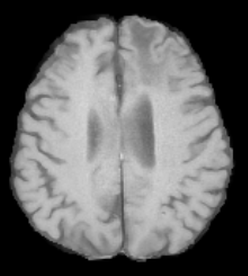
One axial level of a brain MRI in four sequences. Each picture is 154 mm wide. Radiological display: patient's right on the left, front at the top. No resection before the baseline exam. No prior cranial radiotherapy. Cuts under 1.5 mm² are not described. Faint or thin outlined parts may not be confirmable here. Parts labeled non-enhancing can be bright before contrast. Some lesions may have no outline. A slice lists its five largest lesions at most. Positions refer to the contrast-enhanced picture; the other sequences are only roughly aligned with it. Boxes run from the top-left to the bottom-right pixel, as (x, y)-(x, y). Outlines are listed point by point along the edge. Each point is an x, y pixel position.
Unenhanced T1-weighted image.
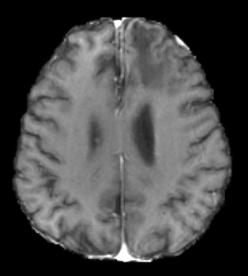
Contrast-enhanced T1-weighted image.
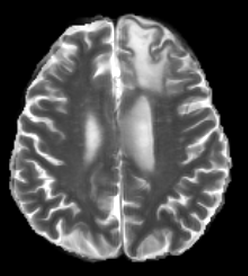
T2-weighted image.
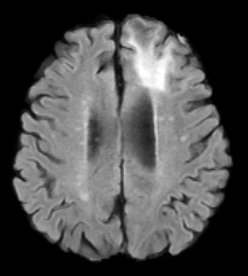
T2 FLAIR image.
A lesion, 3 mm, lies in the right frontal lobe. It barely stands out from the surrounding brain here. Location in the picture: box (97, 139)-(99, 143). A thin, surface-based enhancing metastasis over the left frontal region measures 13 mm long and up to 3 mm thick. Position: outline (175, 35) (177, 35) (177, 36) (180, 38) (186, 45) (188, 46) (189, 51) (185, 48) (183, 48) (182, 46) (178, 45) (178, 44) (174, 41) (174, 36).